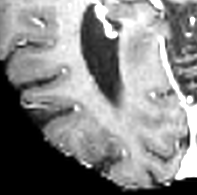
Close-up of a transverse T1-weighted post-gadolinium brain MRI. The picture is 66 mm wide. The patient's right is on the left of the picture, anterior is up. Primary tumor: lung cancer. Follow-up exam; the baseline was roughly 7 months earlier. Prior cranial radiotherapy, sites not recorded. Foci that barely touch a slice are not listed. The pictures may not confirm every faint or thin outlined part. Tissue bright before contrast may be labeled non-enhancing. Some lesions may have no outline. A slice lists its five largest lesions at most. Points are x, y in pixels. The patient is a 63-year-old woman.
- There is a lesion in the right parieto-occipital region, measuring 3 mm. It barely stands out from the surrounding brain here. In the picture: (79, 134).